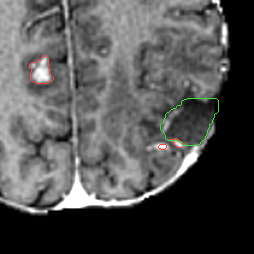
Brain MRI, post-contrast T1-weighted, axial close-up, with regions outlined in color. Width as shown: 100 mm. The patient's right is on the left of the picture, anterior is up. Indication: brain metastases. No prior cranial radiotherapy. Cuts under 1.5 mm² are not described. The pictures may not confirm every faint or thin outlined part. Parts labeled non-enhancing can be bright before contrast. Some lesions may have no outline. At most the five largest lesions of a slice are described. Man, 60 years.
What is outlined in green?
There is a surgical cavity in the left parietal lobe, 26 × 18 mm on this slice.
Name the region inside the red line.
An enhancing metastasis, 11 × 11 mm, lies in the right parietal lobe. Enhancement along the surgical cavity in the left parieto-occipital region measures 3 mm. In the left parieto-occipital region there is enhancement along the surgical cavity, 5 × 3 mm.